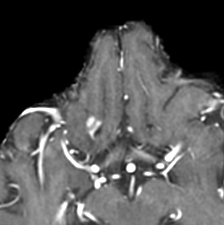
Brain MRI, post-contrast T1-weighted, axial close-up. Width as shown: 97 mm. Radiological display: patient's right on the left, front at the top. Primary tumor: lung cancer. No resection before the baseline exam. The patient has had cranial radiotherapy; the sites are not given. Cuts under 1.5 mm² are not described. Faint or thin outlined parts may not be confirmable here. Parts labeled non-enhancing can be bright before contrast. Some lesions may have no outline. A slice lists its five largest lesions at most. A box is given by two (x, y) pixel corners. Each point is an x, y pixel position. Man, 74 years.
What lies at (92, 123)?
There is an enhancing metastasis in the right frontal lobe, measuring 9 × 7 mm.
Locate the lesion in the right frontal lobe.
Box (85, 116)-(102, 137).
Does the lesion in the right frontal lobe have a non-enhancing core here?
No non-enhancing core is outlined in it.